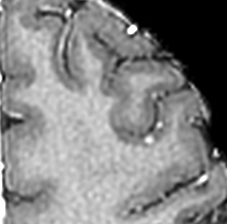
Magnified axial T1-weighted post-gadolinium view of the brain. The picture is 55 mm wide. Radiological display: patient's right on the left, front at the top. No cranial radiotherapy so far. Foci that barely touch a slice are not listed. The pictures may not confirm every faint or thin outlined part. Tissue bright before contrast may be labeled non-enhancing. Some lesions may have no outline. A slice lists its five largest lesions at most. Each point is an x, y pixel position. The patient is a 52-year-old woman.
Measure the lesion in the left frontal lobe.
About 3 mm.
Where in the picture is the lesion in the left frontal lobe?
(148, 139).
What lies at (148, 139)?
There is an enhancing lesion in the left frontal lobe, measuring 3 mm.